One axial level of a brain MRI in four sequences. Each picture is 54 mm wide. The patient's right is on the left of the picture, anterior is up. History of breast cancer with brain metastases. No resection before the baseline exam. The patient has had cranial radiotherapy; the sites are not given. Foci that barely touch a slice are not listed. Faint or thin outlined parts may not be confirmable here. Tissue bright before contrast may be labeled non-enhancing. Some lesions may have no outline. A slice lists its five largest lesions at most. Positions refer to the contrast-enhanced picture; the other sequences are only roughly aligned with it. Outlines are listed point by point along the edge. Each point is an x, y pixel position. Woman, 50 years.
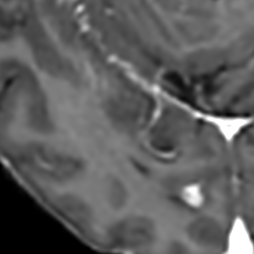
T1-weighted post-gadolinium image.
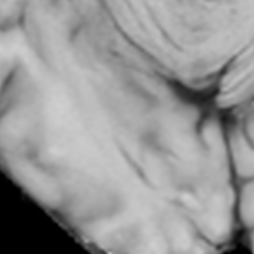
Unenhanced T1-weighted image.
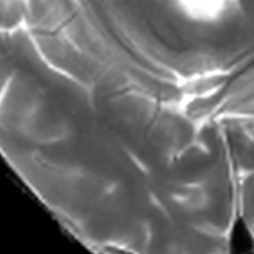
T2-weighted image.
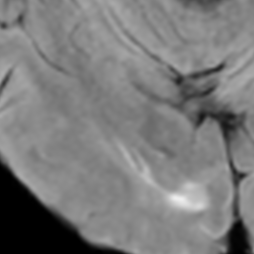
FLAIR image.
An enhancing metastasis in the paramedian occipital region measures 6 × 5 mm. Bright T2/FLAIR signal (edema or treatment change) of 10 × 8 mm surrounds it. Position: outline 192,183 200,185 204,199 201,207 190,206 180,198 181,187.